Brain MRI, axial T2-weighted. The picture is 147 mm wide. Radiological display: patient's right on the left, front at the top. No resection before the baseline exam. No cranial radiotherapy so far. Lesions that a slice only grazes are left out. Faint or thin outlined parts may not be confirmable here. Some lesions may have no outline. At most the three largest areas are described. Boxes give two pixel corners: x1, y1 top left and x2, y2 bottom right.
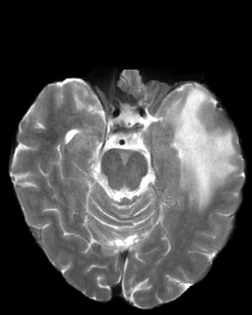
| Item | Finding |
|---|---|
| Edema 1 | 80 × 42 mm in the left cerebral hemisphere; box x1=170 y1=88 x2=240 y2=224 |